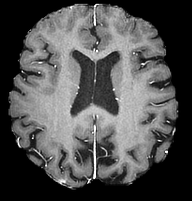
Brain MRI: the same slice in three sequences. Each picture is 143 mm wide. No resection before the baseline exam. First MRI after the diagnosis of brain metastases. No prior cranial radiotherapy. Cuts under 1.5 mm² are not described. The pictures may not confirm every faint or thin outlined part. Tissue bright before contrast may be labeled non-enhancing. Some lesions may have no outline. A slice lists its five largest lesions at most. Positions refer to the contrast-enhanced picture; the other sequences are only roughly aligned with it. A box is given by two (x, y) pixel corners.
Contrast-enhanced T1-weighted image.
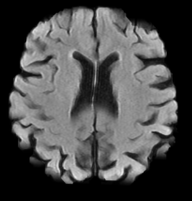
T2 FLAIR image.
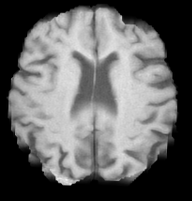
Pre-contrast T1-weighted image.
- In the right parietal lobe there is an enhancing lesion, 6 × 3 mm. Location in the picture: box (59, 179)-(66, 183).